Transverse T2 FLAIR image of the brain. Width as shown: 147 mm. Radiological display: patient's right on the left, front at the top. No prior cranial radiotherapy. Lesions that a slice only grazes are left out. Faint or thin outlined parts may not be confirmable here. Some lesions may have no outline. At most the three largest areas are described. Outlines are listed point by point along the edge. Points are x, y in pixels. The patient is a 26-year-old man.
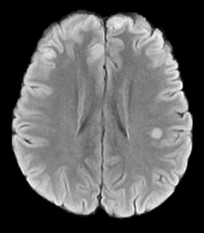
{"edema 1": "15 × 10 mm in the right frontal lobe; outline (93, 44) (101, 44) (103, 47) (103, 52) (102, 50) (100, 48) (100, 47) (97, 45) (93, 49) (93, 55) (95, 57) (100, 57) (98, 60) (94, 62) (89, 62) (88, 61) (88, 57) (89, 56) (89, 49)", "edema 2": "12 × 9 mm in the left frontal lobe; outline (115, 17) (122, 17) (126, 20) (123, 27) (120, 29) (111, 28) (111, 26) (114, 26) (118, 23) (118, 22) (113, 18)", "edema 3": "10 × 8 mm; outline (43, 49) (52, 49) (55, 51) (56, 56) (54, 58) (45, 58)"}